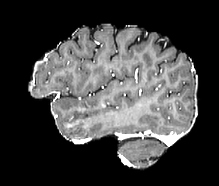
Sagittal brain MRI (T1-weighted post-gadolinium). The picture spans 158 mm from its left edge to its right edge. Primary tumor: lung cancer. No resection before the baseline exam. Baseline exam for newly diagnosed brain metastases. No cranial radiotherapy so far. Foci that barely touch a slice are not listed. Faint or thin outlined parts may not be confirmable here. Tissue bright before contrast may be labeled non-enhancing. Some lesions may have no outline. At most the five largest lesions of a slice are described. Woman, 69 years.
In the right temporal lobe there is an enhancing metastasis, 4 mm.